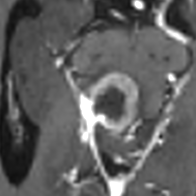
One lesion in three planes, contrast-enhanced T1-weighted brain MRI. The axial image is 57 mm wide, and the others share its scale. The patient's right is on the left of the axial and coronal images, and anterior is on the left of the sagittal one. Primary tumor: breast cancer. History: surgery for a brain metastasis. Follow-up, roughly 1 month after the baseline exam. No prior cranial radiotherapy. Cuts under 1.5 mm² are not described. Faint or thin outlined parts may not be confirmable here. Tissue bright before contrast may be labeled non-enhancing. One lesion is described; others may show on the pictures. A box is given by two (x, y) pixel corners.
Axial: 19 × 17 mm, box (83, 73)-(138, 136).
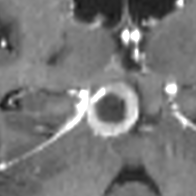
Coronal: 18 × 17 mm, box (83, 83)-(138, 140).
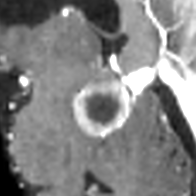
Sagittal: 20 × 17 mm, box (71, 80)-(136, 139).
- There is a metastatic lesion in the posterior fossa, near the midline.
- It measures 19 × 17 mm in the axial plane and 18 mm in total height, with a volume of 2.5 mL.
- The non-enhancing core makes up 17% of its volume.